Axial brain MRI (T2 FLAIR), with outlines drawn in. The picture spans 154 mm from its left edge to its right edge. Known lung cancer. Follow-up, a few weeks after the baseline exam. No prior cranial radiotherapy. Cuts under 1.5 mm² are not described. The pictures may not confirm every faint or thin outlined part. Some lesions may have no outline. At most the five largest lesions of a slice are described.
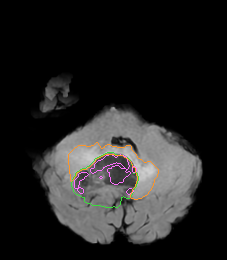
Green: tumor; magenta: non-enhancing core; orange: edema.
- In the medial cerebellum, mostly on the right there is a lesion, 45 × 37 mm. T2/FLAIR-bright signal of 62 × 35 mm, in keeping with edema, is outlined beside it.